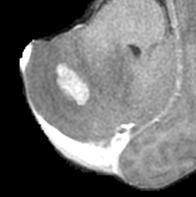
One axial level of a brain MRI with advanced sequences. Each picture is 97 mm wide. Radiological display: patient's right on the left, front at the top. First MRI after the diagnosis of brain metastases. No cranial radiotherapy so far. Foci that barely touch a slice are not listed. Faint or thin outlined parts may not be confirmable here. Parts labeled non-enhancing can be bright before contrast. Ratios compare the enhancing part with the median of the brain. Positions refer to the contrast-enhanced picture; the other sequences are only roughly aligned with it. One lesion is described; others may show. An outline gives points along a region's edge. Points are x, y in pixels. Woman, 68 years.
Contrast-enhanced T1-weighted image.
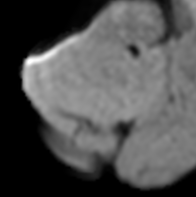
Diffusion-weighted image.
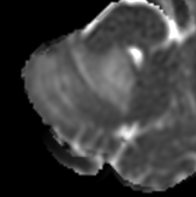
ADC map.
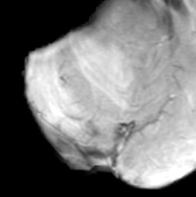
Susceptibility-weighted image.
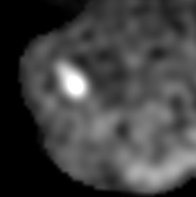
ASL perfusion image.
A metastasis in the right cerebellar hemisphere measures 24 × 13 mm. Location in the picture: outline (59, 63) (68, 65) (88, 84) (91, 96) (87, 104) (79, 105) (64, 95) (55, 72). The ADC of the enhancing part is about 1.4 times that of brain. There is no marked susceptibility signal loss in it. The ASL signal of the enhancing part is about 1.9 times that of brain.